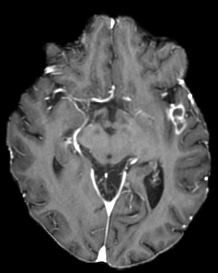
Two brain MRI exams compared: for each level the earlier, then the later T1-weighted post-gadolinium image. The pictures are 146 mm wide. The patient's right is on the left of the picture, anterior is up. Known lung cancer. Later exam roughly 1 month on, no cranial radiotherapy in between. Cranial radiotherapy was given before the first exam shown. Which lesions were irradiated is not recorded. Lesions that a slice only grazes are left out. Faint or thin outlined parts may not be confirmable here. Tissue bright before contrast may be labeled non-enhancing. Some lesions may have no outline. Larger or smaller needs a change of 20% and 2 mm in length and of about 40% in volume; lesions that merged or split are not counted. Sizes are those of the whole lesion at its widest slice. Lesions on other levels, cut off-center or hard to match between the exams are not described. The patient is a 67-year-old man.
Level 1, earlier: enhancing tissue at the cavity margin in the left temporo-insular region, 21 mm.
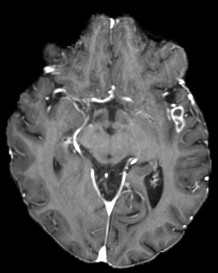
Level 1, later: the enhancing tissue at the cavity margin in the left temporo-insular region measures 20 mm against 21 mm before (volume 2.3 to 1.5 mL).
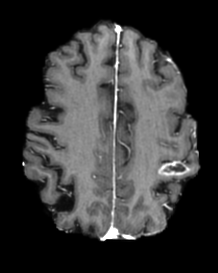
Level 2, earlier: lesion in the left frontoparietal region, 23 mm.
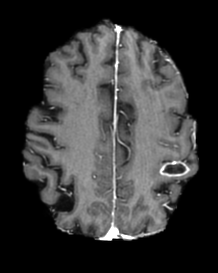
Level 2, later: the lesion in the left frontoparietal region is about the same size (23 and 21 mm).
Outlined metastases on the whole exam apart from tissue at the site of surgery: one earlier, one now. Their volume is 2.1 mL, previously 2.2 mL. Among the lesions described: one stable.